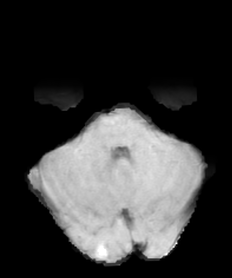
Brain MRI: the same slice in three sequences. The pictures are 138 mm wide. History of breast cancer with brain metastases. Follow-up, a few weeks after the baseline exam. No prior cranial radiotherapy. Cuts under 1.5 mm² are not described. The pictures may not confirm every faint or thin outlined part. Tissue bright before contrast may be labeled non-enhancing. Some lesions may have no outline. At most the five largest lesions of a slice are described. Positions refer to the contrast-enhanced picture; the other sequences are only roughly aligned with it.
Pre-contrast T1-weighted image.
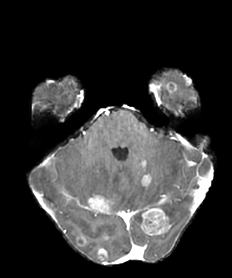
Contrast-enhanced T1-weighted image.
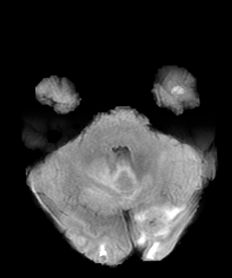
T2 FLAIR image.
{"lesions on this slice": 8, "lesion 1": "enhancing metastasis in the right cerebellar hemisphere, 17 × 10 mm, edema 38 × 30 mm", "lesion 2": "metastasis in the right occipital lobe, 9 × 6 mm, with a part labeled non-enhancing", "lesion 3": "metastasis near the tentorium on the left, 19 × 18 mm, edema 39 × 25 mm", "lesion 4": "enhancing metastasis in the left cerebellar hemisphere, 8 × 7 mm, shared edema", "lesion 5": "metastasis in the left temporal lobe, 16 × 8 mm in two parts, non-enhancing center"}